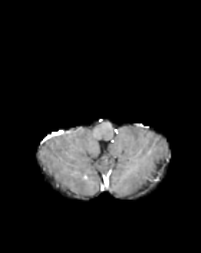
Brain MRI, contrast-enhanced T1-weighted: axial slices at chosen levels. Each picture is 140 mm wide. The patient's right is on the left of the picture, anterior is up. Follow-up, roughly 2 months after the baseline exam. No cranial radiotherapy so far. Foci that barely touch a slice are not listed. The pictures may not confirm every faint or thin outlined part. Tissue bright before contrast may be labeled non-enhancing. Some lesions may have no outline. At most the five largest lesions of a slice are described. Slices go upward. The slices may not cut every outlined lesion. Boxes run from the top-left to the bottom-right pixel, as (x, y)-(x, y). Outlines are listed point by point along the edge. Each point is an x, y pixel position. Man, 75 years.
Slice 1: Metastasis in the right cerebellar hemisphere, 5 mm, box (82, 174)-(87, 180).
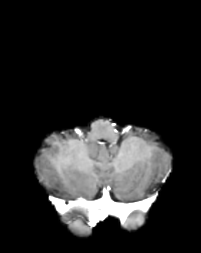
Slice 2: No metastasis is outlined at this level.
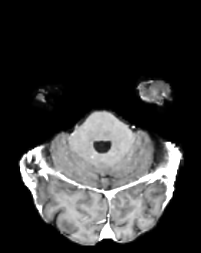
Slice 3: Enhancing lesion near the midline, 3 mm, box (110, 205)-(114, 208).
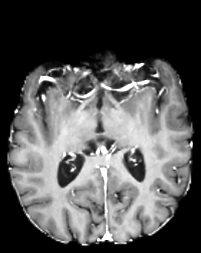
Slice 4: No metastasis is outlined at this level.
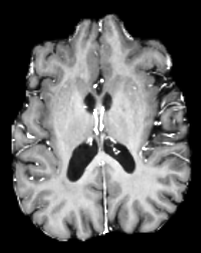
Slice 5: No lesion marked on this slice.
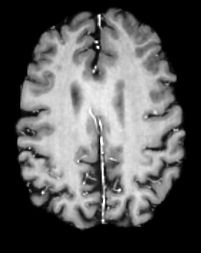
Slice 6: Enhancing metastasis in the left frontal lobe, 4 mm, box (154, 110)-(158, 114).
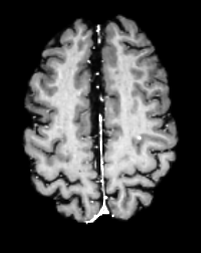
Slice 7: Enhancing nodule in the left frontal lobe, 4 mm, box (137, 136)-(143, 140).
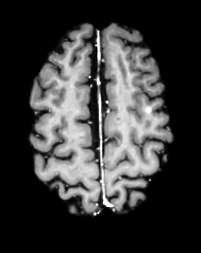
Slice 8: Metastasis in the left frontal lobe, 6 × 5 mm, box (145, 106)-(153, 113).
- Five metastases are outlined on this exam, with a total volume of 0.15 mL.
- The largest by volume, 6 × 5 mm, is in the left frontal lobe.